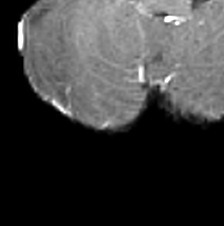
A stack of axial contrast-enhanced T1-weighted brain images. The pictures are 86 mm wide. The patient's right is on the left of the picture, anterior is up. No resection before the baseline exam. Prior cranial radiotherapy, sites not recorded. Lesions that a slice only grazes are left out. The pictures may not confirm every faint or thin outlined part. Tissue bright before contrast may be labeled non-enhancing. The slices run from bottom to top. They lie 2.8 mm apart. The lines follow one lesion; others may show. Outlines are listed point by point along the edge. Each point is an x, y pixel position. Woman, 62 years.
Slice 1: the lesion has no outline here.
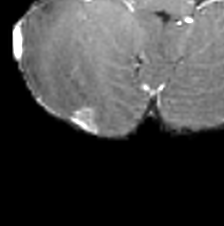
Slice 2: 11 × 9 mm, outline 82,106 95,108 97,129 94,132 83,130 73,120 73,112.
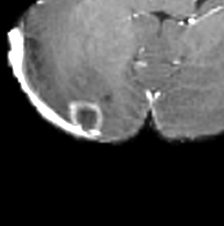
Slice 3: 17 × 12 mm, with a non-enhancing core, outline 72,100 96,102 102,108 100,135 95,137 82,135 71,124 67,117 67,104.
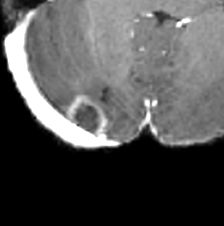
Slice 4: 18 × 15 mm, with a non-enhancing core, outline 77,95 91,95 106,112 108,125 102,137 84,135 67,123 67,107.
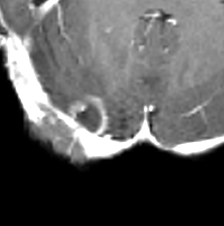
Slice 5: 17 × 16 mm, with a non-enhancing core, outline 86,95 96,95 106,101 110,125 100,137 86,135 80,126 69,119 71,108.
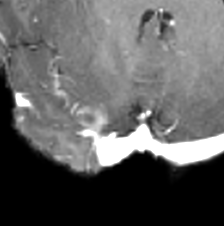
Slice 6: 13 × 13 mm, with a non-enhancing core, outline 87,102 101,102 106,107 108,125 101,132 85,132 76,119 78,109.
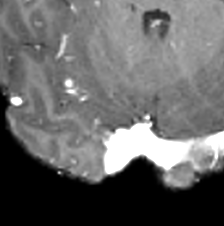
Slice 7: the lesion has no outline here.
The images show a centrally non-enhancing metastasis in the right cerebellar hemisphere. Overall size: 18 × 15 mm axially, 15 mm craniocaudally; volume 1.8 mL. About 33% of the lesion does not enhance.